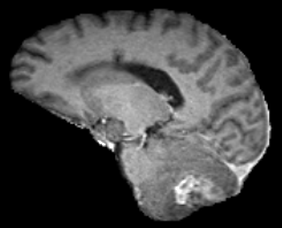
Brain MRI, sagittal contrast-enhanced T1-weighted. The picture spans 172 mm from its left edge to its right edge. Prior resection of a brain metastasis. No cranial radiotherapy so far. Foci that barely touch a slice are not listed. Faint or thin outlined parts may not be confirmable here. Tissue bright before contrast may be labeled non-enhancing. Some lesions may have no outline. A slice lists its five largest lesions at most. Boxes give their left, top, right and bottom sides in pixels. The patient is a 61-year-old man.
- A resection cavity of 36 × 28 mm lies in the left cerebellar hemisphere. Position: box left=172, top=171, right=228, bottom=212.